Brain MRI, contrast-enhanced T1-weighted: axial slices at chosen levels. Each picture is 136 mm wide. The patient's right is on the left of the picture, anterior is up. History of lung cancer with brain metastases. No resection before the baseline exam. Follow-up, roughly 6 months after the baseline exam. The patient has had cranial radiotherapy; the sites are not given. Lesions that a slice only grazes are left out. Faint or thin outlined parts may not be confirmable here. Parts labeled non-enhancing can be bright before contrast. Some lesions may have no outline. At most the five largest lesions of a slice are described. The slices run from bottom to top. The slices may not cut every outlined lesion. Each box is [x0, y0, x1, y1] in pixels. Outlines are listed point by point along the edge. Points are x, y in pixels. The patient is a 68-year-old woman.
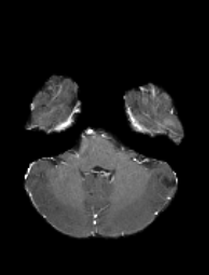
Slice 1: No lesion marked on this slice.
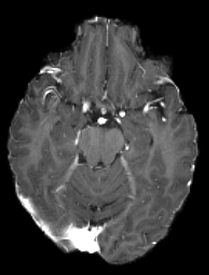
Slice 2: No metastasis is outlined at this level.
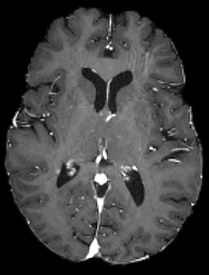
Slice 3: No metastasis is outlined at this level.
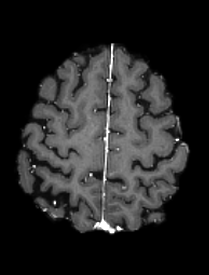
Slice 4: No metastasis recorded here.
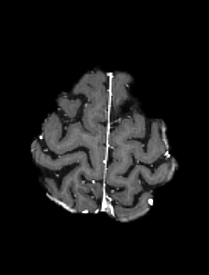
Slice 5: Plaque-like enhancing deposit over the right parietal region, 22 mm long and up to 4 mm thick.
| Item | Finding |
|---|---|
| Metastasis | single, 22 × 4 mm over the right parietal region, 0.23 mL |